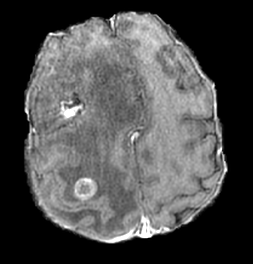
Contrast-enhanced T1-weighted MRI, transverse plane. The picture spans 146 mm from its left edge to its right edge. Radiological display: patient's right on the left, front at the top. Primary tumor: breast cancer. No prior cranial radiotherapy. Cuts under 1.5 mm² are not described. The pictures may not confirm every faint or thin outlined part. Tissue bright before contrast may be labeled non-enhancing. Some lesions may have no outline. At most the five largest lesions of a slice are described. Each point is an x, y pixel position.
Postoperative cavity in the right frontal lobe, 17 × 12 mm. Position: (70, 103). Enhancement along the surgical cavity, 15 × 8 mm in three parts, lies in the right frontal lobe. In the picture: parts at (60, 112) and (65, 117) and (78, 107). An enhancing metastasis in the right frontoparietal region measures 16 × 15 mm. Location in the picture: (85, 189).